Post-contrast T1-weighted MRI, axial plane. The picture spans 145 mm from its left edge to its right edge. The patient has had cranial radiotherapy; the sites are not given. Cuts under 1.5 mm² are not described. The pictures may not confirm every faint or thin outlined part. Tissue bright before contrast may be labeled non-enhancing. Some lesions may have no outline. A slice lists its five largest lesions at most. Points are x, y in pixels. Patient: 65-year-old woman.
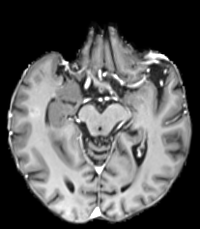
In the right temporal lobe there is a metastasis, 8 × 7 mm. It has a part labeled non-enhancing. Location in the picture: (35, 111).